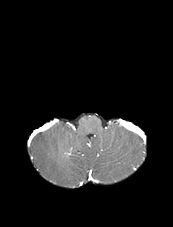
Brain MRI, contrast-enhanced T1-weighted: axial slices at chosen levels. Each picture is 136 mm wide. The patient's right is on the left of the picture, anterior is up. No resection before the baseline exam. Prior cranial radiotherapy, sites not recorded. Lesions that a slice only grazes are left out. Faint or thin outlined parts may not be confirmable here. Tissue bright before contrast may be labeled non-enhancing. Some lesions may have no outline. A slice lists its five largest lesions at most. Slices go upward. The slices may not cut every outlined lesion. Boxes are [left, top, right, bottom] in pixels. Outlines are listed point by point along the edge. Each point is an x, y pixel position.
Slice 1: No metastasis recorded here.
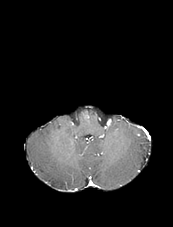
Slice 2: Metastasis in the left cerebellar hemisphere, 4 mm, box [136, 134, 141, 137].
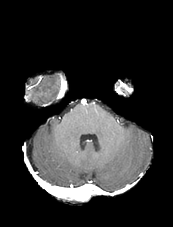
Slice 3: No lesion marked on this slice.
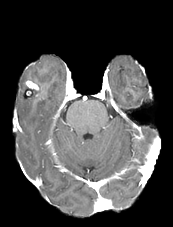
Slice 4: Metastasis in the right temporal lobe, 22 × 14 mm, outline 29,80 36,82 40,86 40,97 36,104 34,105 29,104 26,107 22,104 22,95 24,94 26,97 27,96 27,91 31,91 32,94 30,95 31,96 34,93 30,89 26,90 24,89 25,82; metastatic lesion near the tentorium on the left, 8 × 5 mm, outline 99,184 102,184 107,191 100,191.
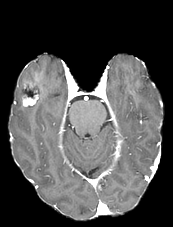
Slice 5: Lesion in the right temporal lobe, 21 × 15 mm in two parts, parts at outline 24,94 28,94 31,96 38,94 39,98 36,105 24,107 22,105 22,96 and outline 27,82 36,83 40,92 37,93 34,89 30,87 25,87; metastasis near the tentorium on the left, 15 × 12 mm, outline 106,180 115,182 116,187 109,195 102,196 98,191 98,183.
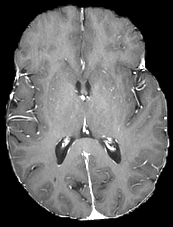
Slice 6: Enhancing nodule in the right frontal lobe, 4 mm, box [16, 82, 20, 86].
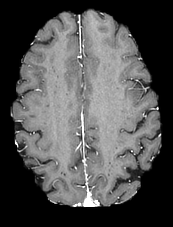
Slice 7: Enhancing metastasis in the right frontal lobe, 3 mm, box [37, 37, 40, 40].
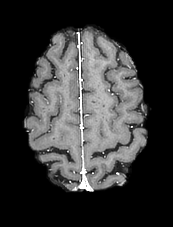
Slice 8: No metastasis is outlined at this level.
Five metastases are outlined on this exam, with a total volume of 3.4 mL. The largest by volume lies in the right temporal lobe and measures 22 × 14 mm.